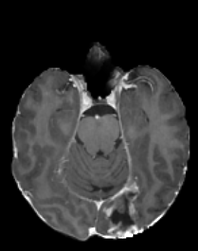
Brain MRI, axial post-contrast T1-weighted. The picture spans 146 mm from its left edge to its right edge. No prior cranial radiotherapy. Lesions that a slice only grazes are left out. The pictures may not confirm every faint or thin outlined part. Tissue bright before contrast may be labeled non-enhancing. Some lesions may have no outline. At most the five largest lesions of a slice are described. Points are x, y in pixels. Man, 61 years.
There is a surgical cavity near the tentorium on the left, 43 × 24 mm on this slice. Position: (122, 213). Enhancement along the surgical cavity near the tentorium on the left measures 38 × 16 mm in five parts. Location in the picture: largest parts at (116, 197) and (133, 179) and (136, 196). Enhancing tissue at the cavity margin on the left measures 23 mm from end to end in two parts. In the picture: parts at (110, 224) and (128, 232). Enhancement along the surgical cavity in the left cerebral hemisphere measures 4 mm. Location in the picture: (136, 185).